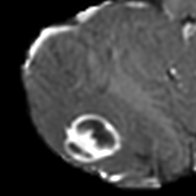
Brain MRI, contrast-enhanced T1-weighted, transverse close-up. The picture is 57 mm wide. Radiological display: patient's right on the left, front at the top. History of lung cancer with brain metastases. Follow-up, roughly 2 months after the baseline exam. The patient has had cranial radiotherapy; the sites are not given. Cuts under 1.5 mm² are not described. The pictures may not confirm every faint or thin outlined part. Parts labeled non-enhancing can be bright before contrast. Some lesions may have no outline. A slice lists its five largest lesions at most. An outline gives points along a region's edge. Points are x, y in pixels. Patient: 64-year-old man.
A metastatic lesion, 18 × 15 mm, lies in the right cerebellar hemisphere. It is partly non-enhancing. Location in the picture: outline (83, 111) (105, 115) (120, 128) (126, 142) (119, 153) (88, 164) (69, 160) (64, 132).